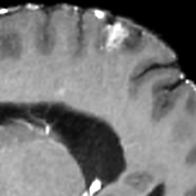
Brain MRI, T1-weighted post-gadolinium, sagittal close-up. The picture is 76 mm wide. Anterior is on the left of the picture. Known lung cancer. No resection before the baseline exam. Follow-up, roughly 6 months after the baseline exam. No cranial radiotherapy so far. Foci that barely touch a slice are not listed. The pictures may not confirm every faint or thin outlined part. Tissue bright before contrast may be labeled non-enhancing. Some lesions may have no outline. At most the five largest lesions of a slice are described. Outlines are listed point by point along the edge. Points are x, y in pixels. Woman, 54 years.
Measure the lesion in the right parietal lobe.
About 12 × 9 mm.
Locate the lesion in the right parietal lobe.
Outline (117, 21) (122, 22) (121, 26) (128, 30) (128, 36) (121, 42) (119, 49) (109, 51) (106, 49) (108, 40) (106, 27) (112, 26).
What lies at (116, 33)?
In the right parietal lobe there is a metastatic lesion, 12 × 9 mm.